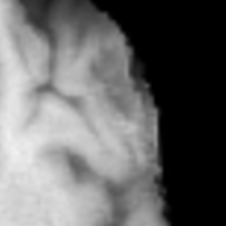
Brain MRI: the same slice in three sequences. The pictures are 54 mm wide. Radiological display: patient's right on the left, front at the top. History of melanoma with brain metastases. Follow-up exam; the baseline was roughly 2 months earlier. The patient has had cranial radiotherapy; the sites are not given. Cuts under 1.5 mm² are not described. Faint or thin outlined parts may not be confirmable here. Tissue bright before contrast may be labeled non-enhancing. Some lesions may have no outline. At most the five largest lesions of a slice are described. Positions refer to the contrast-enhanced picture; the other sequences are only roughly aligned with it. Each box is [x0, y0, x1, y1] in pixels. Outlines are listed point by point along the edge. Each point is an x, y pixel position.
Pre-contrast T1-weighted image.
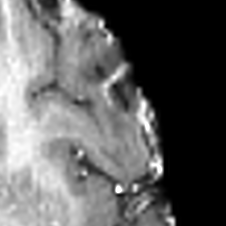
T1-weighted post-gadolinium image.
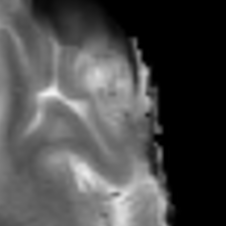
T2-weighted image.
A resection cavity of 9 × 7 mm lies in the left frontal lobe. T2/FLAIR-bright signal of 36 × 17 mm, edema or treatment change, borders it. Position: box [108, 75, 137, 112]. In the left frontal lobe there is enhancement along the surgical cavity, 11 mm long and up to 3 mm thick. It lies within the bright signal around the cavity. Location in the picture: outline 122,63 127,64 128,69 117,80 116,84 108,89 108,93 114,99 111,105 105,98 104,81.